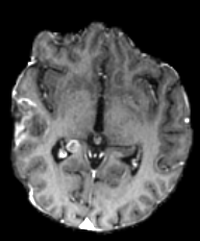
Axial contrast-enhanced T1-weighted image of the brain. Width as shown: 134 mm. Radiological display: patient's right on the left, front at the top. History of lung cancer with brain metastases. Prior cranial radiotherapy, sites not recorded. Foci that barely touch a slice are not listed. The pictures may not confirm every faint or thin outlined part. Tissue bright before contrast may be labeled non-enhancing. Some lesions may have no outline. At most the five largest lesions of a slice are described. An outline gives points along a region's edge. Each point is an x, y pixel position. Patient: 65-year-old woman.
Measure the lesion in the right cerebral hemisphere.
About 10 × 10 mm.
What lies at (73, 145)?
An enhancing lesion in the right cerebral hemisphere measures 10 × 10 mm. It has a non-enhancing center.